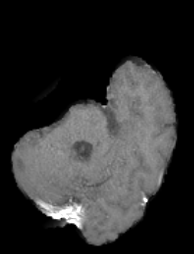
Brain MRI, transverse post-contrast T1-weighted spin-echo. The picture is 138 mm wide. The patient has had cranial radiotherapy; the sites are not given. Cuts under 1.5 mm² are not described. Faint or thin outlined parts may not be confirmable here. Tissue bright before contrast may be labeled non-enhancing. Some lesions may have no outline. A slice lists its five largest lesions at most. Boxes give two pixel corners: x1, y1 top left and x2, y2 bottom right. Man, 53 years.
Findings: A resection cavity of 14 × 6 mm lies in the right cerebellar hemisphere. Position: box x1=17 y1=156 x2=27 y2=174.
Impression: Surgical cavity.